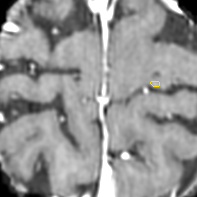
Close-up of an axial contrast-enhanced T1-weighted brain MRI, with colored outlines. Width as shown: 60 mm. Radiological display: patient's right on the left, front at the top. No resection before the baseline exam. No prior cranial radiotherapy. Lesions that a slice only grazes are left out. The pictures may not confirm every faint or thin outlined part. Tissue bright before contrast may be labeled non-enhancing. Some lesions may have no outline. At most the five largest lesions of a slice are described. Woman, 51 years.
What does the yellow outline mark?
A faint lesion in the left frontoparietal region measures 3 mm.